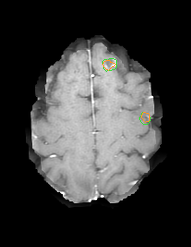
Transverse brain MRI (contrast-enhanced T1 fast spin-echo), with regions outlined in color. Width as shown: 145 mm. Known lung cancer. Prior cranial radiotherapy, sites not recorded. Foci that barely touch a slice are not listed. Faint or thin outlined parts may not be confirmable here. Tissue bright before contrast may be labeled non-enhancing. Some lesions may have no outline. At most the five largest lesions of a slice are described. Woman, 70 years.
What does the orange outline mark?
The non-enhancing core, 9 × 7 mm.
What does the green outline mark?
In the left frontal lobe there is a lesion, 11 × 10 mm. A metastatic lesion in the left frontal lobe measures 9 × 8 mm.